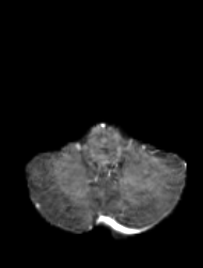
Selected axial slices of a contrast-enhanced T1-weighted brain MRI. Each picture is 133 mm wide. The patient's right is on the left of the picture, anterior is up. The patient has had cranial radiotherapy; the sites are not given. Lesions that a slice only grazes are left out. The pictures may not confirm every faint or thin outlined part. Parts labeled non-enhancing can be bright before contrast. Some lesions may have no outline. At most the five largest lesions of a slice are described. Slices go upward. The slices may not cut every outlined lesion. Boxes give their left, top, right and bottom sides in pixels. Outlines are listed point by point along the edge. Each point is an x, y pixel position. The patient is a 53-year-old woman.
Slice 1: No metastasis is outlined at this level.
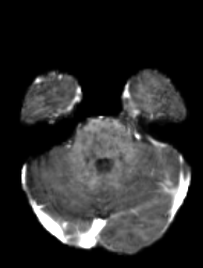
Slice 2: No metastasis is outlined at this level.
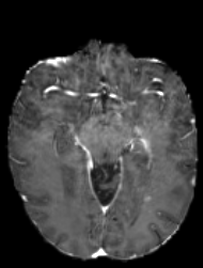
Slice 3: Faint lesion in the left cerebral hemisphere, 7 × 5 mm, box left=143, top=195, right=152, bottom=202.
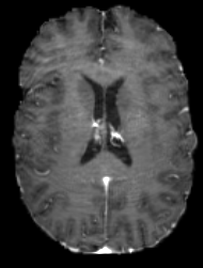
Slice 4: No metastasis is outlined at this level.
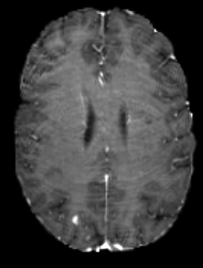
Slice 5: Metastasis in the right parieto-occipital region, 8 × 6 mm.
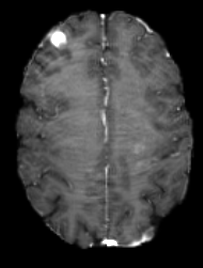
Slice 6: Enhancing metastasis in the right frontal lobe, 14 × 13 mm; sheet-like enhancing lesion over the left parieto-occipital region, 16 mm long and up to 5 mm thick; lesion in the left frontoparietal region, 8 × 7 mm, box left=134, top=143, right=145, bottom=154.
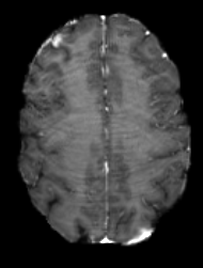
Slice 7: Enhancing metastasis in the right frontal lobe, 8 × 5 mm; enhancing lesion in the right parieto-occipital region, 5 × 3 mm; sheet-like enhancing lesion over the left parieto-occipital region, 21 mm long and up to 7 mm thick.
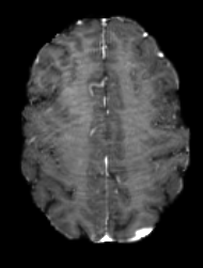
Slice 8: Lesion in the right frontoparietal region, 6 × 4 mm, box left=78, top=159, right=82, bottom=167; enhancing nodule in the right parieto-occipital region, 5 mm; sheet-like enhancing lesion over the left parieto-occipital region, 18 mm long and up to 7 mm thick.
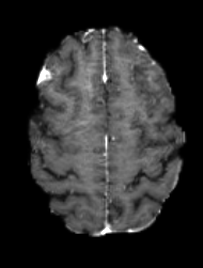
Slice 9: Metastatic lesion in the right frontal lobe, 15 × 10 mm.
- Outlined metastases on these slices: eight.
- The largest by volume, 21 × 8 mm, is over the left parieto-occipital region.